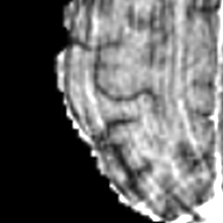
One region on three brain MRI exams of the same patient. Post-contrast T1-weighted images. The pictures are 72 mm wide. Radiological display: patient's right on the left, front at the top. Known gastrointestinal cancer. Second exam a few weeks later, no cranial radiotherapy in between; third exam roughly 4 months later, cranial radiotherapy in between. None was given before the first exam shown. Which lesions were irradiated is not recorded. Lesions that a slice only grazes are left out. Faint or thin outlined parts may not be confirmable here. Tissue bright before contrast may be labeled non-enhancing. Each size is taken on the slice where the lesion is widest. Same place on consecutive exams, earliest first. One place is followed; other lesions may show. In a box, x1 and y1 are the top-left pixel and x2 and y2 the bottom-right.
First exam: no lesion outlined at this place.
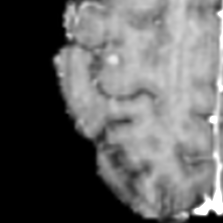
Second exam: 4 mm, 0.03 mL, box x1=106 y1=55 x2=118 y2=64.
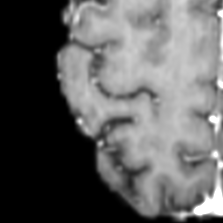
Third exam: no lesion outlined at this place.
- Target: a lesion in the right frontoparietal region.
- On the second exam, it has newly appeared (4 mm).
- On the third exam, it is no longer outlined (previously 4 mm).